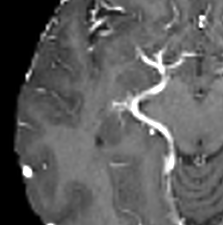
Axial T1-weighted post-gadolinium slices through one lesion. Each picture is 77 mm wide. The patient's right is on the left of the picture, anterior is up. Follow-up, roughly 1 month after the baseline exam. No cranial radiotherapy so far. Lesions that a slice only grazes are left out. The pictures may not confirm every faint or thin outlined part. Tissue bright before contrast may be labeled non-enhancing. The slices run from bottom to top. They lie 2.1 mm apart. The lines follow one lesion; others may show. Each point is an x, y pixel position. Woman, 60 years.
Slice 1: the lesion has no outline here.
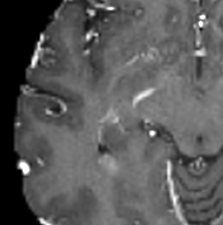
Slice 2: 5 × 3 mm, (111, 159).
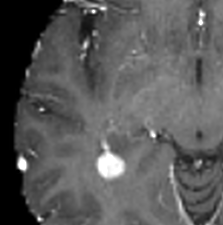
Slice 3: 11 × 10 mm, (110, 166).
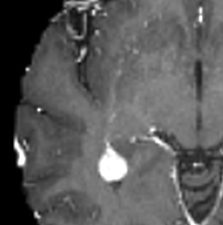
Slice 4: 14 × 11 mm, (111, 166).
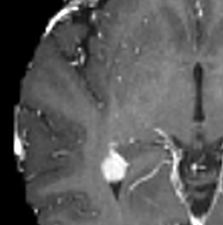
Slice 5: 11 × 10 mm, (112, 167).
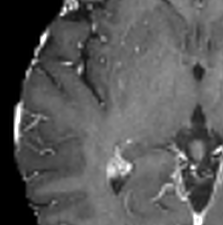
Slice 6: 10 × 8 mm, (117, 166).
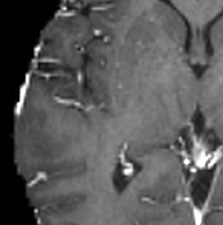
Slice 7: the lesion has no outline here.
Findings: There is a metastatic lesion in the right cerebral hemisphere. Overall size: 14 × 11 mm axially, 10 mm craniocaudally; volume 0.62 mL.